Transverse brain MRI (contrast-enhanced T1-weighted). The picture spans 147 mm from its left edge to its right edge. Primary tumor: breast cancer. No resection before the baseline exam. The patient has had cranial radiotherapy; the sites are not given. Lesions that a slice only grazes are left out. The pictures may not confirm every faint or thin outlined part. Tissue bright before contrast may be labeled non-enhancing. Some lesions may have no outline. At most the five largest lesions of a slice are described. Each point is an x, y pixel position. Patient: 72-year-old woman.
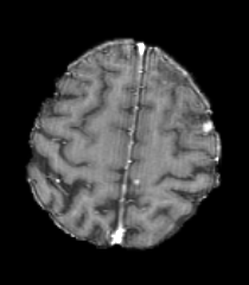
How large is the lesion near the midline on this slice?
About 4 mm.
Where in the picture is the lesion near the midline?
(136, 181).
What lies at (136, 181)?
There is an enhancing lesion near the midline, measuring 4 mm.